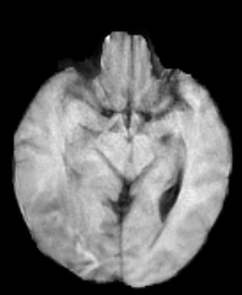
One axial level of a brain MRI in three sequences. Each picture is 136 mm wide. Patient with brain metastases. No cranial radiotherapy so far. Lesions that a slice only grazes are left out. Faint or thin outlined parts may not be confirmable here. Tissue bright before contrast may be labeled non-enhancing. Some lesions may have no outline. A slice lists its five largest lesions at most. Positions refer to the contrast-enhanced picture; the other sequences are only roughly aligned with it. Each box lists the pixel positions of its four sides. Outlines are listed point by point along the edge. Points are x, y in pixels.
Unenhanced T1-weighted image.
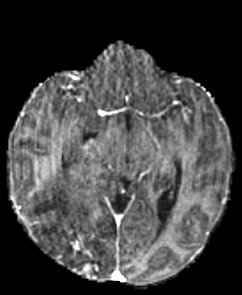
Post-contrast T1-weighted image.
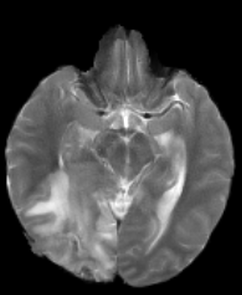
T2-weighted image.
Findings: A resection cavity of 20 × 16 mm lies in the right parieto-occipital region. T2/FLAIR-bright signal of 68 × 44 mm, edema or treatment change, borders it. Position: outline (78, 243) (86, 252) (90, 252) (99, 261) (99, 266) (91, 270) (88, 273) (87, 277) (81, 271) (81, 267) (86, 267) (91, 264) (91, 260) (88, 262) (82, 261) (78, 266) (71, 265) (72, 252) (74, 251). There is enhancing tissue at the cavity margin in the right parieto-occipital region, measuring 9 × 8 mm. It lies within the bright signal around the cavity. Position: box left=71, top=235, right=83, bottom=249.
Impression: Enhancement along the surgical cavity in the right parieto-occipital region.